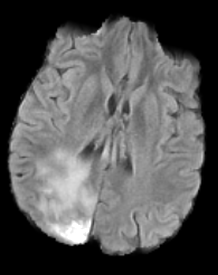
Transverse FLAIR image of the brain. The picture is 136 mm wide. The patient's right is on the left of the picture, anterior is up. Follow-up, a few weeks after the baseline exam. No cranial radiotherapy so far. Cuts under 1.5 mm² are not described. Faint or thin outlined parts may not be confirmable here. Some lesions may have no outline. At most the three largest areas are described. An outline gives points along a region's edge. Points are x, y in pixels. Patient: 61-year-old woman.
Findings: Bright signal of 56 × 40 mm borders the surgical cavity in the right parieto-occipital region. Extent of the bright signal: outline 58,146 79,150 78,155 91,163 90,185 97,201 90,229 81,218 70,218 67,232 56,235 46,227 38,209 39,188 45,182 38,176 37,162 48,161, except outline 65,198 70,198 72,200 75,209 73,210 65,209 64,207.
Impression: Perilesional edema or treatment change.